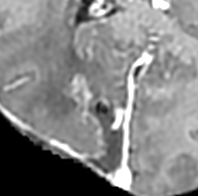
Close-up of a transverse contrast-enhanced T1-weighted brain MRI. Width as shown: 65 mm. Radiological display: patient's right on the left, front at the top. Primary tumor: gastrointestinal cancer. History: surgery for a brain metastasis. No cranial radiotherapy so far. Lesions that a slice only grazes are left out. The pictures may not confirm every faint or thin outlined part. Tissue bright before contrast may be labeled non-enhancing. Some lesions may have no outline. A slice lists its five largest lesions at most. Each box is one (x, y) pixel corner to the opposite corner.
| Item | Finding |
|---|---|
| Cavity | near the tentorium on the right, 29 × 16 mm; box (80, 93) to (127, 174) |
| Lesion 1 | enhancing tissue at the cavity margin in the right parieto-occipital region, 10 × 9 mm; box (63, 76) to (92, 105) |